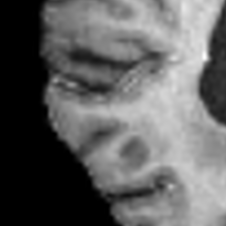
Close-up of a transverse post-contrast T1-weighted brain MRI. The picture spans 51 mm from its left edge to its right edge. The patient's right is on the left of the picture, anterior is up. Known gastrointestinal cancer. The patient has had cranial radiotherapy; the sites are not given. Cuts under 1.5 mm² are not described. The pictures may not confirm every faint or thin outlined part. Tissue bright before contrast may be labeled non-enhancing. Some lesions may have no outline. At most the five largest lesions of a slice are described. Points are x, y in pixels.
There is a surgical cavity in the right parietal lobe, 13 × 9 mm on this slice. Position: (126, 159).